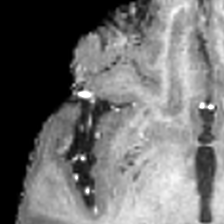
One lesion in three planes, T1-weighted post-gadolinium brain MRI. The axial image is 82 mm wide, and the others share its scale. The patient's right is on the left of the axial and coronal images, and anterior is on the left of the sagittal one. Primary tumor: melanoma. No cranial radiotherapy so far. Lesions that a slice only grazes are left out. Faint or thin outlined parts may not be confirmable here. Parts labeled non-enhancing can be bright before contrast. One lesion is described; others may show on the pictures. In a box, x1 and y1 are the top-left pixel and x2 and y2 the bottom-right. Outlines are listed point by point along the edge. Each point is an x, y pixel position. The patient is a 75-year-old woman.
Axial: 8 × 4 mm, outline 70,136 72,136 72,144 67,147 62,154 59,154 57,152 57,148 63,146 64,140 69,138.
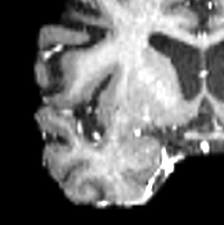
Coronal: 4 mm, box x1=63 y1=110 x2=72 y2=116.
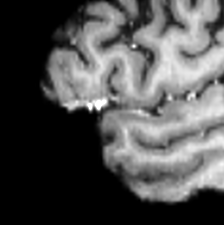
Sagittal: 6 × 2 mm, box x1=131 y1=110 x2=146 y2=116.
Findings: The images show an enhancing lesion in the right temporal lobe. It measures 8 × 4 mm in the axial plane and 2 mm in total height, with a volume of 0.04 mL.